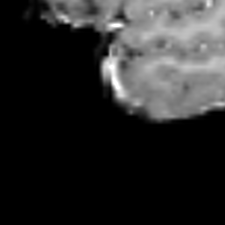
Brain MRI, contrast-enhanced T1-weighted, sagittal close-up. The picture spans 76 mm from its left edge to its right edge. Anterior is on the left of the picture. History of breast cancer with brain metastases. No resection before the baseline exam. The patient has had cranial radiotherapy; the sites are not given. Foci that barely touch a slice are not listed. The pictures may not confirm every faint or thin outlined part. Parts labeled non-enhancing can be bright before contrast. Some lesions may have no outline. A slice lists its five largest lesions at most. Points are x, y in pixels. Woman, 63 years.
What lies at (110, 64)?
A sheet-like enhancing lesion over the right frontotemporal region measures 20 mm from end to end in two parts.